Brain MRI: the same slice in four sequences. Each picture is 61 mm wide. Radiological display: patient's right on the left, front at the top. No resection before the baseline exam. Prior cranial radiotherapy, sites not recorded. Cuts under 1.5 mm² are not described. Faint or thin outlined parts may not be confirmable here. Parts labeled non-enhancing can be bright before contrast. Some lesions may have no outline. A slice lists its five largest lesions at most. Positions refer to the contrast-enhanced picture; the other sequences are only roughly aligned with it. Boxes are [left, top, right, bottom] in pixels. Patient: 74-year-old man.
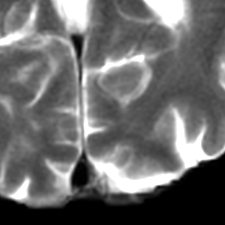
T2-weighted image.
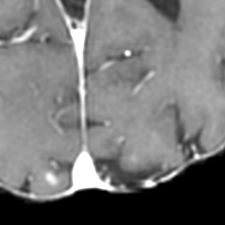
Post-contrast T1-weighted image.
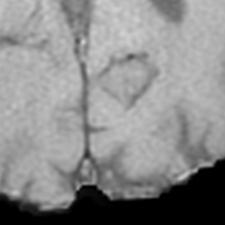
Pre-contrast T1-weighted image.
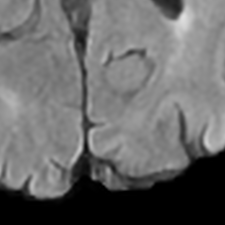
T2 FLAIR image.
Findings: In the right occipital lobe there is an enhancing lesion, 5 × 4 mm. No surrounding edema is seen on this slice. Position: box [43, 171, 59, 188].
Impression: Enhancing nodule in the right occipital lobe.